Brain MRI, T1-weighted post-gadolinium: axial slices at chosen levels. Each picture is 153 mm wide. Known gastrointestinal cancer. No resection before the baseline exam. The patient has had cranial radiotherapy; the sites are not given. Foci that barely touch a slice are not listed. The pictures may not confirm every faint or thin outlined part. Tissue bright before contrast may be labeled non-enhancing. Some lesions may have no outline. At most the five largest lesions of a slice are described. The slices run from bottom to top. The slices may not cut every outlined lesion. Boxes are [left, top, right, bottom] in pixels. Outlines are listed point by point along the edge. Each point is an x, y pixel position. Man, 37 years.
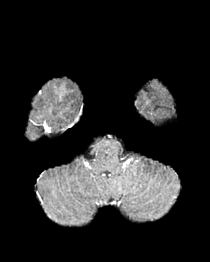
Slice 1: No metastasis is outlined at this level.
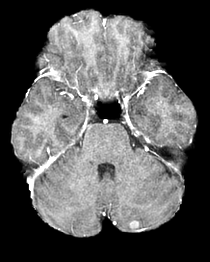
Slice 2: Enhancing nodule in the left cerebellar hemisphere, 8 × 7 mm, box [129, 220, 139, 229].
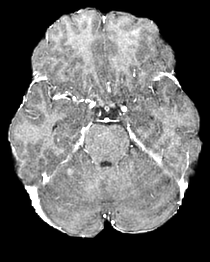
Slice 3: Enhancing lesion near the tentorium on the right, 6 × 6 mm, box [66, 168, 74, 175].
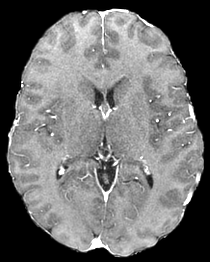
Slice 4: Poorly enhancing lesion near the tentorium on the left, 5 mm, box [126, 227, 132, 231].
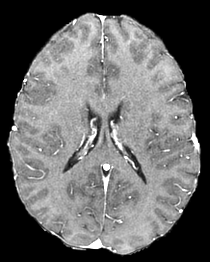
Slice 5: No metastasis is outlined at this level.
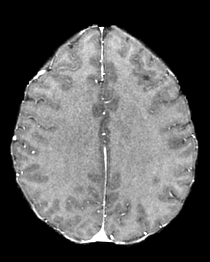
Slice 6: No metastasis is outlined at this level.
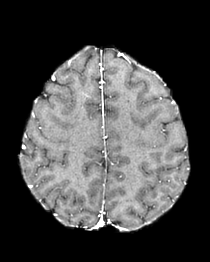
Slice 7: No metastasis is outlined at this level.
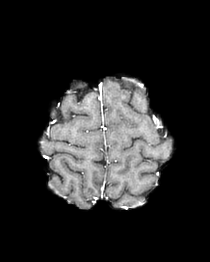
Slice 8: No metastasis is outlined at this level.
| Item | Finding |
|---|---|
| Metastases | 3, total 0.31 mL |
| Largest by volume | 8 × 7 mm in the left cerebellar hemisphere |